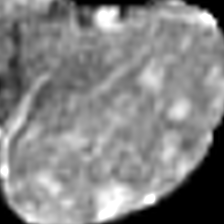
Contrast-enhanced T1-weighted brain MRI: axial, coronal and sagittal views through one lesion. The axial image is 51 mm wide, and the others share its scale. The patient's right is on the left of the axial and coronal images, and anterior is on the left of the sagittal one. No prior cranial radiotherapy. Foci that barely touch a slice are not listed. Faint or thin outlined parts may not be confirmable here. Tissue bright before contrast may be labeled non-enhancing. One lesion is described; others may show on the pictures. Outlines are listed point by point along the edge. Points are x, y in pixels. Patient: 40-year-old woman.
Axial: 18 × 14 mm in four parts, faint, largest parts at outline 99,136 104,136 105,138 105,145 101,156 94,158 89,164 84,163 83,158 90,157 92,155 92,149 98,145 and outline 121,95 128,95 132,103 135,100 135,110 128,126 111,128 104,110 115,110 114,99 and outline 118,140 131,142 134,148 112,158 110,148.
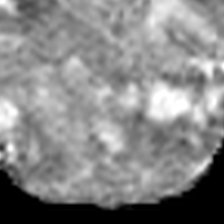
Coronal: 9 × 6 mm, outline 95,120 110,120 123,133 123,150 119,154 104,149.
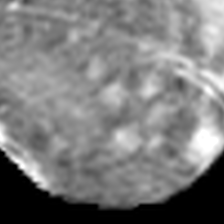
Sagittal: 16 × 8 mm in two parts, parts at outline 94,160 102,160 103,162 102,163 91,163 91,161 and outline 119,129 134,129 142,137 143,144 151,138 159,139 157,156 143,157 139,150 126,157 112,157 107,142.
The images show an enhancing metastasis in the left cerebellar hemisphere. It measures 18 × 14 mm in the axial plane and 11 mm in total height, with a volume of 0.30 mL.